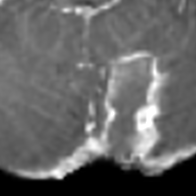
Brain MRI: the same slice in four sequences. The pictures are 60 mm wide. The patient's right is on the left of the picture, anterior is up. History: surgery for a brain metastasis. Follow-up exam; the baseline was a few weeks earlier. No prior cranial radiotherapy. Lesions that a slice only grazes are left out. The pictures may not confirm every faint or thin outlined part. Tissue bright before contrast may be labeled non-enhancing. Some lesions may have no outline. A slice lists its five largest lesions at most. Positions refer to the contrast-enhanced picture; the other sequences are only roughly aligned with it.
T1-weighted post-gadolinium image.
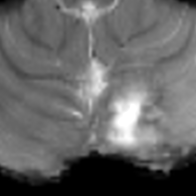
T2-weighted image.
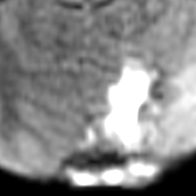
T2 FLAIR image.
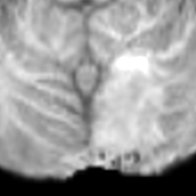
Unenhanced T1-weighted image.
A resection cavity of 30 × 10 mm lies in the left cerebellar hemisphere. Enhancement along the surgical cavity in the left cerebellar hemisphere measures 34 mm long and up to 7 mm thick. Bright T2/FLAIR signal (edema or treatment change) of 34 × 16 mm is outlined beside it.